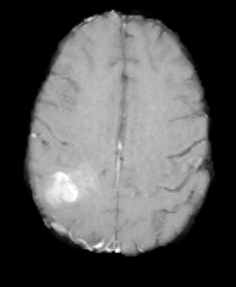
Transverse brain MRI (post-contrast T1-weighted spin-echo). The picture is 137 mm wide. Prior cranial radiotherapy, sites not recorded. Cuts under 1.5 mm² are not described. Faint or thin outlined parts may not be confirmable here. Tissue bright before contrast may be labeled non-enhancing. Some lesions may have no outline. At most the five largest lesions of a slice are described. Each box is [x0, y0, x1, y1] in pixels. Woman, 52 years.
{"lesion 1": "metastasis in the right frontoparietal region, 32 × 22 mm, with a part labeled non-enhancing; box [40, 170, 94, 209]"}